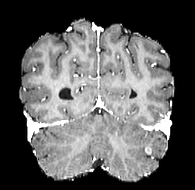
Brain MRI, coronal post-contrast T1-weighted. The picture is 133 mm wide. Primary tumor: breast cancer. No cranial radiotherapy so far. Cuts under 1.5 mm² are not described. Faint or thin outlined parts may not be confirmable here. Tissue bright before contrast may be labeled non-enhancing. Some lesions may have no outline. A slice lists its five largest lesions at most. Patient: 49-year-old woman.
Findings: In the left cerebellar hemisphere there is a metastasis, 7 × 6 mm.
Impression: Enhancing lesion in the left cerebellar hemisphere.